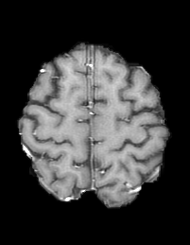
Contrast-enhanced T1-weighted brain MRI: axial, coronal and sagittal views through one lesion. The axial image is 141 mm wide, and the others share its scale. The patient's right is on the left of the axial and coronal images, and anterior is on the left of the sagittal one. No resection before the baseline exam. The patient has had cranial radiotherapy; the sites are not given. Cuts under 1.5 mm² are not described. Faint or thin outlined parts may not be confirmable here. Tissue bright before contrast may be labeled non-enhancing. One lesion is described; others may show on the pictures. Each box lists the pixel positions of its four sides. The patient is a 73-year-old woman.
Axial: 5 × 5 mm, faint, box left=126, top=182, right=132, bottom=189.
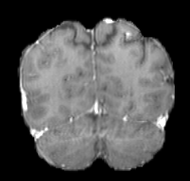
Coronal: 6 × 6 mm, box left=126, top=32, right=132, bottom=39.
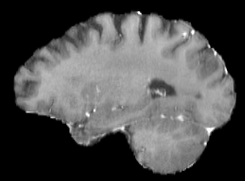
Sagittal: 6 × 5 mm, box left=181, top=32, right=189, bottom=39.
There is an enhancing nodule in the left parietal lobe. Overall size: 5 × 5 mm axially, 5 mm craniocaudally; volume 0.06 mL.